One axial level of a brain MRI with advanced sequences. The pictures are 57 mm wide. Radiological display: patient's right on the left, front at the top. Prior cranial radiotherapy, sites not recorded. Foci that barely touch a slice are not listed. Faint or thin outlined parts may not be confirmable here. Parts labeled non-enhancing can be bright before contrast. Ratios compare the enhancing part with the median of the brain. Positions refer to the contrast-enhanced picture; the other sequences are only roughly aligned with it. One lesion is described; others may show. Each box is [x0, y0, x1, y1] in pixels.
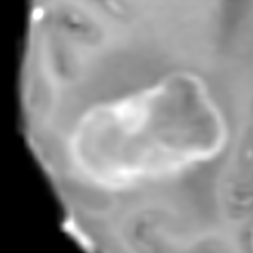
T1-weighted post-gadolinium image.
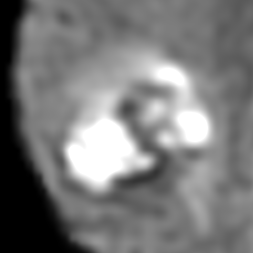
Diffusion-weighted image.
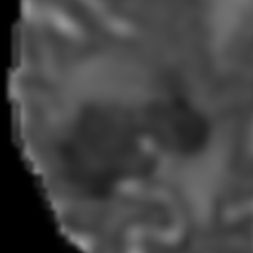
ADC map.
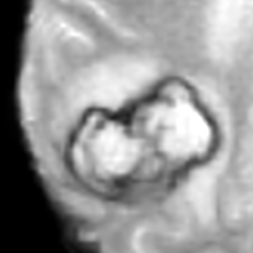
Susceptibility-weighted image.
- A metastatic lesion in the right frontoparietal region measures 37 × 27 mm. It has a part labeled non-enhancing. Position: box [64, 70, 229, 192].